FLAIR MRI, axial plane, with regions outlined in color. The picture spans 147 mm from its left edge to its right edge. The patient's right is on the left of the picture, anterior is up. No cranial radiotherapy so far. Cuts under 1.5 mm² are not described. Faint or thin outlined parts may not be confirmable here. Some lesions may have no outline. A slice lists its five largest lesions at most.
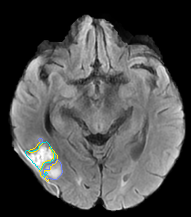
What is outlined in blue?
Edema, covering 1.2 cm² of this slice.
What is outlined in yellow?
Outlined tumor tissue, 30 × 21 mm in three parts, lies in the right cerebral hemisphere.
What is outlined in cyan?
Postoperative cavity in the right cerebral hemisphere, 22 × 22 mm.